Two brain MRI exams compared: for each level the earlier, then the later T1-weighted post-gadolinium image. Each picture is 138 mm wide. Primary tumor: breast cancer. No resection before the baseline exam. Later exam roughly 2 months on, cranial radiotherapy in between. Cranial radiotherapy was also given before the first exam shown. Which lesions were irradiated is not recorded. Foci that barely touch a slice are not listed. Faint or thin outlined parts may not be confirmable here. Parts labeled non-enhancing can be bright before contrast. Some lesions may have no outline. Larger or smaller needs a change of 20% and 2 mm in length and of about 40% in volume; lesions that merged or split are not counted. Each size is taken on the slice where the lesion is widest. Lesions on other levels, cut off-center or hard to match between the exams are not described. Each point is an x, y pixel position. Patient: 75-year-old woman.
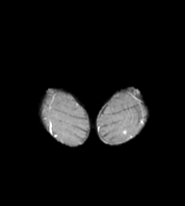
Level 1, earlier: lesion in the left cerebellar hemisphere, 5 mm, (124, 131).
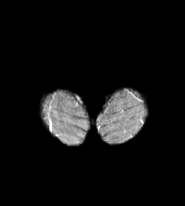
Level 1, later: the lesion in the left cerebellar hemisphere measures 4 mm against 5 mm before (volume 0.03 to 0.02 mL), (124, 131).
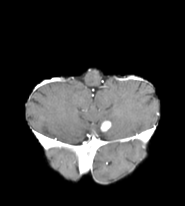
Level 2, earlier: lesion in the left cerebellar hemisphere, 11 mm.
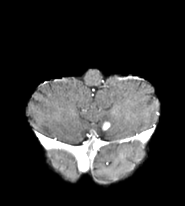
Level 2, later: the lesion in the left cerebellar hemisphere decreased from 11 to 9 mm (volume 0.52 to 0.31 mL).
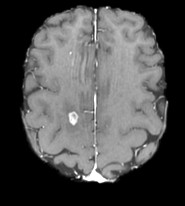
Level 3, earlier: lesion in the right frontal lobe, 11 mm.
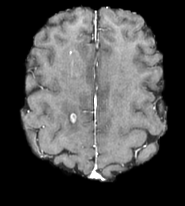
Level 3, later: the lesion in the right frontal lobe decreased from 11 to 9 mm (volume 0.46 to 0.22 mL).
- Among the lesions described: two smaller.